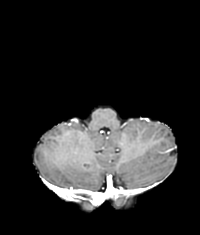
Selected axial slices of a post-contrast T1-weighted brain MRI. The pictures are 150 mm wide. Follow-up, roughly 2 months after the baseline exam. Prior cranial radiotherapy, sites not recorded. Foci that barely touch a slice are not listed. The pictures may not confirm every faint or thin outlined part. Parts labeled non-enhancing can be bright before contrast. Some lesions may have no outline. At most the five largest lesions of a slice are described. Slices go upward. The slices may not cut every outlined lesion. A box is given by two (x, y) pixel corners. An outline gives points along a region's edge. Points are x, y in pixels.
Slice 1: Enhancement along the surgical cavity in the right cerebellar hemisphere, 8 × 7 mm in three parts, parts at outline (83, 167) (87, 168) (87, 170) (84, 170) and outline (84, 161) (86, 161) (87, 163) (84, 163) and outline (91, 165) (93, 165) (93, 168) (88, 171).
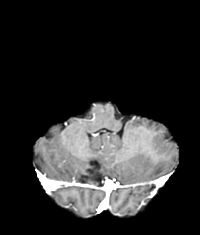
Slice 2: Enhancement along the surgical cavity in the right cerebellar hemisphere, 5 × 2 mm, outline (82, 170) (84, 170) (84, 171) (86, 173) (87, 173) (87, 175) (83, 174) (82, 173); enhancement along the surgical cavity in the right cerebellar hemisphere, 4 mm, box (86, 165)-(91, 168); surgical cavity in the right cerebellar hemisphere, 20 × 18 mm.
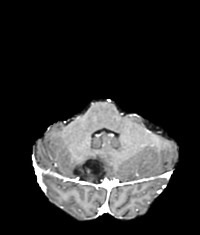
Slice 3: Enhancement along the surgical cavity in the right cerebellar hemisphere, 4 mm, box (87, 169)-(91, 173); surgical cavity in the right cerebellar hemisphere, 25 × 21 mm.
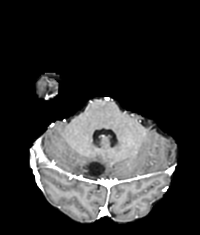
Slice 4: Enhancing tissue at the cavity margin in the right cerebellar hemisphere, 4 mm, box (83, 169)-(87, 172); surgical cavity in the right cerebellar hemisphere, 18 × 16 mm.
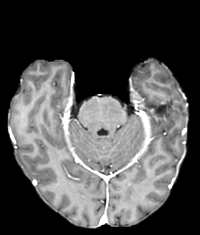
Slice 5: No metastasis is outlined at this level.
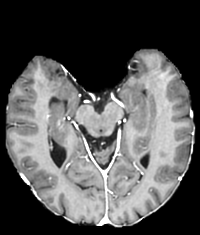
Slice 6: No lesion marked on this slice.
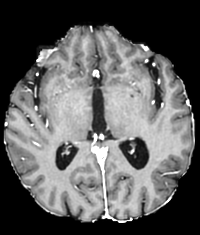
Slice 7: No metastasis recorded here.
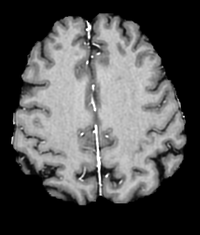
Slice 8: Poorly enhancing lesion in the left parietal lobe, 2 mm, box (142, 189)-(145, 191).
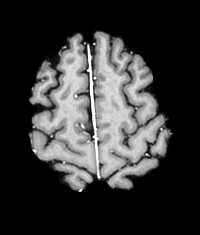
Slice 9: No metastasis recorded here.
{"metastasis": "single, 2 mm in the left parietal lobe, 0.005 mL", "cavity": "in the right cerebellar hemisphere, 25 × 19 mm, with 0.09 mL of enhancing tissue at its margin"}